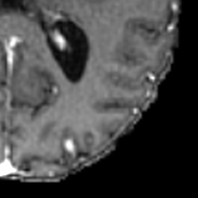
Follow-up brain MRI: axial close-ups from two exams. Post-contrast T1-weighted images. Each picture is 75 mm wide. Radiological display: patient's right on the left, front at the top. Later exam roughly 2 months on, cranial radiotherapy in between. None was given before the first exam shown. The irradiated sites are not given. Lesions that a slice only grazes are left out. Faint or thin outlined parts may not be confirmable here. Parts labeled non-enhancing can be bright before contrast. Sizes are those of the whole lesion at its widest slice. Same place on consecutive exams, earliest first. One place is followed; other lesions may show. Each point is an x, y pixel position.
First exam: 8 × 5 mm, 0.06 mL, (68, 143).
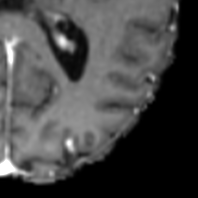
Second exam: 7 × 4 mm, 0.04 mL, (70, 146).
Findings: Target: a metastasis in the left parieto-occipital region. On the second exam, it measures 7 mm against 8 mm before (volume 0.06 to 0.04 mL).